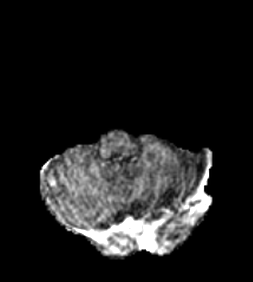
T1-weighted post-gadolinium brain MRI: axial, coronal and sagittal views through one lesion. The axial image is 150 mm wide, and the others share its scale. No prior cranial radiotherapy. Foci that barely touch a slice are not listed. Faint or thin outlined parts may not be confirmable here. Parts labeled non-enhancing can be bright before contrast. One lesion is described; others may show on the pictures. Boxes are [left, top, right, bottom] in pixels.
Axial: 5 × 5 mm, box [48, 178, 56, 187].
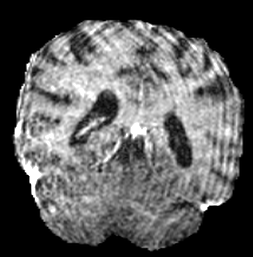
Coronal: 5 × 5 mm, box [48, 205, 56, 213].
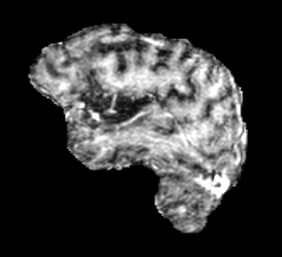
Sagittal: 5 × 5 mm, box [178, 205, 186, 213].
- There is a metastasis in the right cerebellar hemisphere.
- Overall size: 5 × 5 mm axially, 4 mm craniocaudally; volume 0.05 mL.